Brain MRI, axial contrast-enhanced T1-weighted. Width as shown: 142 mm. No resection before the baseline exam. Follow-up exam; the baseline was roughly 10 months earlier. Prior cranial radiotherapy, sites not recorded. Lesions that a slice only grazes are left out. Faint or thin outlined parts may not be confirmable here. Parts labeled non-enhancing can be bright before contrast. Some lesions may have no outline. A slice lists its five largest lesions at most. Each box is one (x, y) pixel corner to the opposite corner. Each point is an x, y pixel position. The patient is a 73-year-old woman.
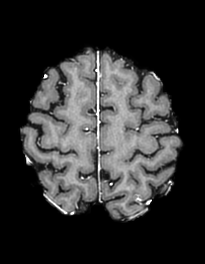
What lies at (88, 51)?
An enhancing nodule in the right frontal lobe measures 3 mm.
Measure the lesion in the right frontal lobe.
About 3 mm.